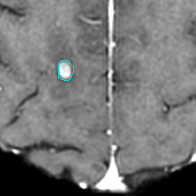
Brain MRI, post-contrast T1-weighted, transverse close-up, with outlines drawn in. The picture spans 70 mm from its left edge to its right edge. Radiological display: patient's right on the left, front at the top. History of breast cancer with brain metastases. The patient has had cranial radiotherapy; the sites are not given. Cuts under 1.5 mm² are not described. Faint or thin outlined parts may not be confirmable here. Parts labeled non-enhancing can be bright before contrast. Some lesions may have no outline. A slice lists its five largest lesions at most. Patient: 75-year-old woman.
Cyan: tumor.
An enhancing nodule in the right frontal lobe measures 7 × 6 mm.